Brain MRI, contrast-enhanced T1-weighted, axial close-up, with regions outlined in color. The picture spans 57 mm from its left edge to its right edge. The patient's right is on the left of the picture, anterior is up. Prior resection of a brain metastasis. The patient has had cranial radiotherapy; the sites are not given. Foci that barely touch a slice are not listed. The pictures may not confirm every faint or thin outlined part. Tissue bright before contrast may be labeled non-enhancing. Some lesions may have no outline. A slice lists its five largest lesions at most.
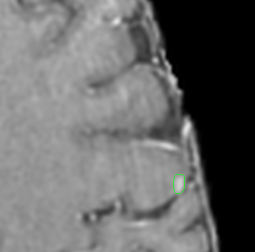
Green: tumor.
{"lesion 1": "enhancing metastasis in the left frontoparietal region, 4 mm"}